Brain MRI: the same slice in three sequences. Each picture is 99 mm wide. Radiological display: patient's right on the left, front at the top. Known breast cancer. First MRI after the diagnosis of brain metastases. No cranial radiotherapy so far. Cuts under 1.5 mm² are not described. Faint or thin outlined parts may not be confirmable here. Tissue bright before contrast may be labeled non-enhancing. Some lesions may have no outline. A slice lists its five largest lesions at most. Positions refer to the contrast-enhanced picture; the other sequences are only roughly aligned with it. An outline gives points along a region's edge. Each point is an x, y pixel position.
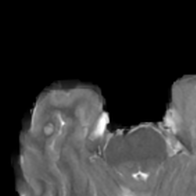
T2-weighted image.
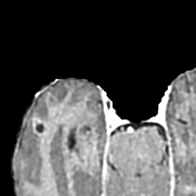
Contrast-enhanced T1-weighted image.
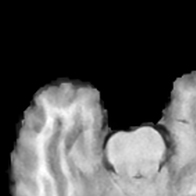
Unenhanced T1-weighted image.
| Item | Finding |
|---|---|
| Lesion 1 | enhancing lesion in the right temporal lobe, 11 × 10 mm, non-enhancing center; outline 36,115 50,126 44,136 36,136 30,130 30,123 |